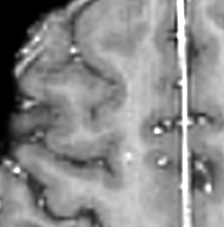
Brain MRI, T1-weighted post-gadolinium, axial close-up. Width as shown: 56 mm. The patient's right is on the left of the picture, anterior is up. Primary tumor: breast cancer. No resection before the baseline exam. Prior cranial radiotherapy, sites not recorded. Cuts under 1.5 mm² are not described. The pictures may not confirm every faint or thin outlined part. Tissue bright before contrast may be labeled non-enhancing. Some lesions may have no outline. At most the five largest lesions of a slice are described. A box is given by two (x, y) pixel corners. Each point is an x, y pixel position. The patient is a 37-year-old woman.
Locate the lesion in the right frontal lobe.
Box (122, 152)-(130, 161).
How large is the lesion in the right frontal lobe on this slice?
About 2 mm.